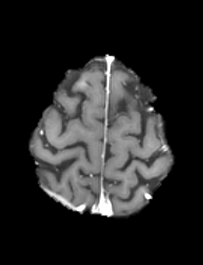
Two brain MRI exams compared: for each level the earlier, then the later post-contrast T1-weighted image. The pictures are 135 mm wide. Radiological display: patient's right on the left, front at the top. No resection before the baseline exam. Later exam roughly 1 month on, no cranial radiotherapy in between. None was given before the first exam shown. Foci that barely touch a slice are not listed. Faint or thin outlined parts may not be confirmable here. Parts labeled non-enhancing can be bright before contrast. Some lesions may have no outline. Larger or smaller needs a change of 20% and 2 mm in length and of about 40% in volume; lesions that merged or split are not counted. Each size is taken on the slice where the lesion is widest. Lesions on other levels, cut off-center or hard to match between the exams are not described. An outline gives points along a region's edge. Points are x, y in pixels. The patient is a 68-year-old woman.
Level 1, earlier: lesion over the right parietal region, 34 mm, outline 38,182 41,182 41,183 47,190 50,190 51,192 56,193 58,196 63,197 63,198 68,202 72,203 74,205 74,210 68,210 66,207 64,207 60,203 57,203 51,197 49,197 49,196 46,193 45,193 40,187 39,187.
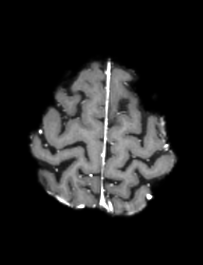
Level 1, later: the lesion over the right parietal region has shrunk from 34 to 21 mm (volume 1.5 to 0.23 mL), outline 47,190 54,191 56,192 57,194 61,195 61,196 63,198 64,198 64,199 66,201 68,201 71,206 66,205 63,202 59,201 52,195 49,194 47,192.
- Among the lesions described: one smaller.